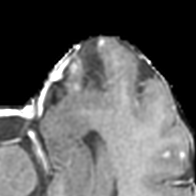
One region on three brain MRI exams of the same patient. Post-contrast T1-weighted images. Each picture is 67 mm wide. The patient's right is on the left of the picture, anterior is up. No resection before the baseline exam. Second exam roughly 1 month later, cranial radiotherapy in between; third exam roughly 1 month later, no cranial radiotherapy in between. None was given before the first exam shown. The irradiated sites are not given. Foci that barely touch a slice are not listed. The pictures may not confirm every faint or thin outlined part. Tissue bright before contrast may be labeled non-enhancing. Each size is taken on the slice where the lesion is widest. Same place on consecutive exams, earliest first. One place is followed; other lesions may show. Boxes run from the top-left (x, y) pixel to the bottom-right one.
First exam: 3 mm, 0.003 mL, box (75, 85) to (79, 90).
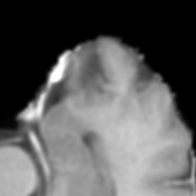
Second exam: no lesion outlined at this place.
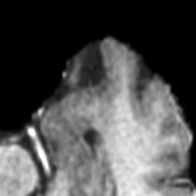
Third exam: no lesion outlined at this place.
The images follow a metastasis in the left frontotemporal region. On the second exam, it has no outline now; it measured 3 mm. On the third exam, it still has no outline.